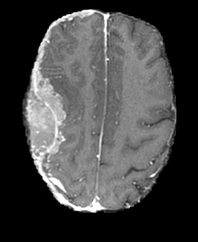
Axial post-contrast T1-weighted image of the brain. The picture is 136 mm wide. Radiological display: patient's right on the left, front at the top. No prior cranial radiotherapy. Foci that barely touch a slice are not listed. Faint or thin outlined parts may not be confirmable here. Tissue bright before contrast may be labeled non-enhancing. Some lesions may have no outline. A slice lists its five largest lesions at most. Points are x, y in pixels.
- A sheet-like enhancing lesion over the right frontoparietal region measures 140 mm long and up to 26 mm thick. It has a part labeled non-enhancing. Position: (45, 109).